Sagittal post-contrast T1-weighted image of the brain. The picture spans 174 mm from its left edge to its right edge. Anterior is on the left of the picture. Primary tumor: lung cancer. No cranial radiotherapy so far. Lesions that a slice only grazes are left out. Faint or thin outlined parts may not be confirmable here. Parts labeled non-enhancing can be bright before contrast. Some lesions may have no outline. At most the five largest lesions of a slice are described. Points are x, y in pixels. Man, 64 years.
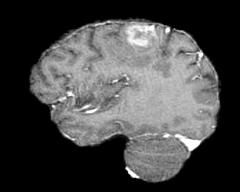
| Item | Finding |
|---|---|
| Lesion 1 | metastasis in the right frontoparietal region, 25 × 18 mm, with a part labeled non-enhancing; (141, 35) |